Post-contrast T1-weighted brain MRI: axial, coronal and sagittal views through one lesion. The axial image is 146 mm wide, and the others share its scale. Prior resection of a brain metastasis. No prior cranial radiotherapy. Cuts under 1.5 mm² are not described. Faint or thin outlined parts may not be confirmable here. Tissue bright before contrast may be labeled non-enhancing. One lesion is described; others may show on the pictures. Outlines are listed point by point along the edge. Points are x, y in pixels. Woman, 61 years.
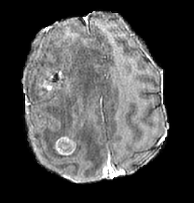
Axial: 18 × 16 mm, outline 61,136 69,136 77,143 76,153 70,157 59,155 53,148 56,140.
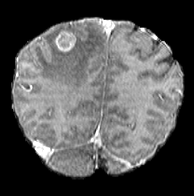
Coronal: 19 × 17 mm, outline 60,31 73,32 77,37 76,46 70,52 63,53 53,44 53,40.
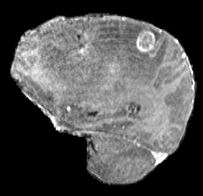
Sagittal: 18 × 17 mm, outline 144,31 154,33 157,40 156,49 148,53 141,53 136,49 137,35.
The images show an enhancing metastasis in the right frontoparietal region. It measures 18 × 16 mm in the axial plane and 17 mm in total height, with a volume of 2.3 mL.